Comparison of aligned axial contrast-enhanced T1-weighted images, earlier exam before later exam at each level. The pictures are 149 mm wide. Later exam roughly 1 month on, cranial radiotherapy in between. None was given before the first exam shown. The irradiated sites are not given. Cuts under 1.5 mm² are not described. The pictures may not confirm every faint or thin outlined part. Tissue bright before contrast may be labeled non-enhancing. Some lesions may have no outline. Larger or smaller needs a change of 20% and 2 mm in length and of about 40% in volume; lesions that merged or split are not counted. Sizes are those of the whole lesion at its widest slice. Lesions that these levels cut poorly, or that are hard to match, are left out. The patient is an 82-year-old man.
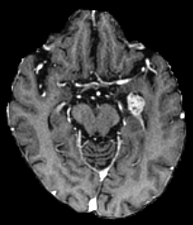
Level 1, earlier: lesion in the left cerebral hemisphere, 20 mm.
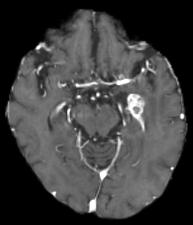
Level 1, later: the lesion in the left cerebral hemisphere measures 20 mm against 20 mm before (volume 1.8 to 1.9 mL).
Outlined metastases on the whole exam: one earlier, one now. Their volume is 1.9 mL, previously 1.8 mL.